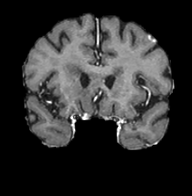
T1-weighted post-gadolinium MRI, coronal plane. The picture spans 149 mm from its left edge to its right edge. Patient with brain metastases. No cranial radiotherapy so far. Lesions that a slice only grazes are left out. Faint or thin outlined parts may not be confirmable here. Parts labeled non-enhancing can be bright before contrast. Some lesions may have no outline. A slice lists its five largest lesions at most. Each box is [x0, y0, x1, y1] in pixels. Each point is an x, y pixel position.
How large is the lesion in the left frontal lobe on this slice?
About 8 × 5 mm.
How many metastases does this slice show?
One: 8 × 5 mm in the left frontal lobe.